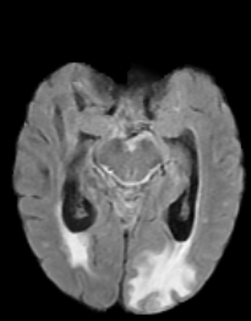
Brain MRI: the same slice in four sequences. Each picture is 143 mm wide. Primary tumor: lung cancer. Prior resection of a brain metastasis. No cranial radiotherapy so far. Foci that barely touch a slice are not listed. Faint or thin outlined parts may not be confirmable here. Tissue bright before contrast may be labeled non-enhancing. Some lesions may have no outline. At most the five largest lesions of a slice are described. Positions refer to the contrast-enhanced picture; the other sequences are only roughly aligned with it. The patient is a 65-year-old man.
T2 FLAIR image.
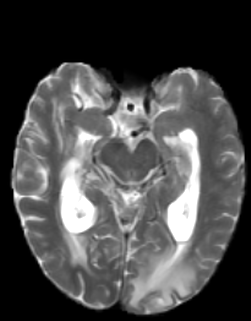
T2-weighted image.
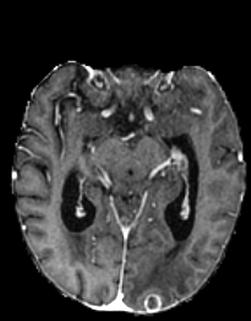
Post-contrast T1-weighted image.
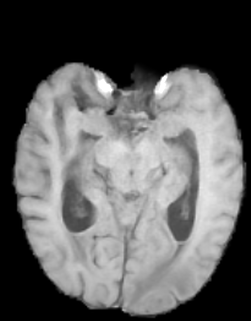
Unenhanced T1-weighted image.
In the left parieto-occipital region there is a metastatic lesion, 13 × 12 mm. It has a non-enhancing center. Surrounding edema measures 53 × 37 mm on this slice.